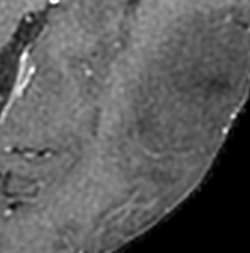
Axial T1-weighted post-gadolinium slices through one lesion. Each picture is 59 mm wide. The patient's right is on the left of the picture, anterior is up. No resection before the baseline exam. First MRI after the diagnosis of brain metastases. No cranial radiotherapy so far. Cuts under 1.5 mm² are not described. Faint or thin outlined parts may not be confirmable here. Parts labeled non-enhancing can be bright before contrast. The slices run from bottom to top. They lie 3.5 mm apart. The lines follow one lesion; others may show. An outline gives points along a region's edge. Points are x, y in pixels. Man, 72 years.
Slice 1: the lesion has no outline here.
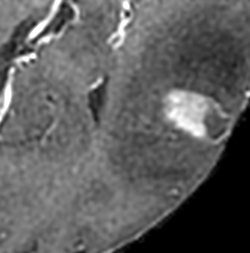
Slice 2: 14 × 13 mm, outline 169,86 212,97 208,139 191,140 158,121.
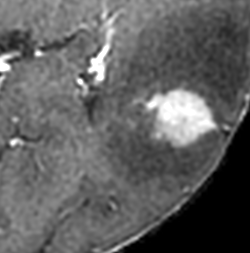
Slice 3: 18 × 14 mm, outline 176,84 203,94 217,123 190,146 152,140 143,120 144,101.
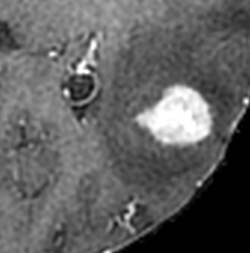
Slice 4: 19 × 15 mm, outline 178,83 195,86 217,114 210,138 184,148 162,148 139,129 136,116 159,98 165,86.
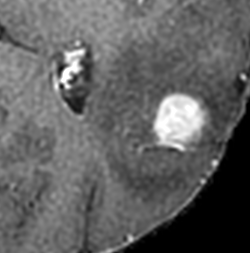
Slice 5: 15 × 14 mm, outline 170,91 188,91 210,110 201,141 184,151 156,145 150,136 154,106.
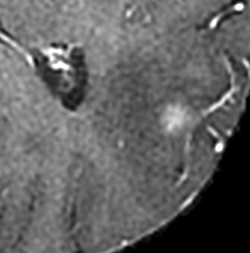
Slice 6: 8 × 7 mm, outline 173,102 188,109 191,119 182,130 167,134 158,117.
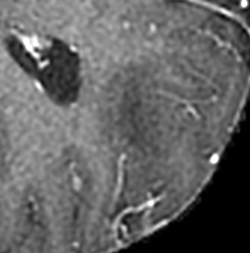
Slice 7: the lesion has no outline here.
Findings: There is a metastasis in the left temporoparietal region. Overall size: 19 × 15 mm axially, 19 mm craniocaudally; volume 2.3 mL.